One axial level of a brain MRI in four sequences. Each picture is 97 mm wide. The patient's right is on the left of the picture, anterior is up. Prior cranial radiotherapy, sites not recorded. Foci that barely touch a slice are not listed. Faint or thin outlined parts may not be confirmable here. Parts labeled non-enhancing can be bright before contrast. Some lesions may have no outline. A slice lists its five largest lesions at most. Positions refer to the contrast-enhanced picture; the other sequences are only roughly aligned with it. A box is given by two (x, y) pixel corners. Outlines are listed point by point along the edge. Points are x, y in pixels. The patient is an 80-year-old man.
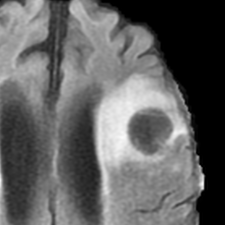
FLAIR image.
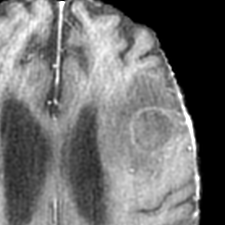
T1-weighted post-gadolinium image.
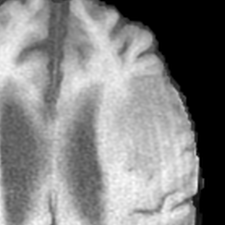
Pre-contrast T1-weighted image.
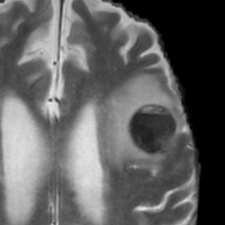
T2-weighted image.
{"lesion 1": "sheet-like enhancing lesion over the left frontal region, 61 mm from end to end in three parts, rim-enhancing, edema 41 × 40 mm beside it; parts at box (128, 105)-(177, 157) and box (172, 73)-(175, 79) and outline (174, 83) (177, 83) (180, 86) (180, 92) (183, 96) (185, 107) (188, 112) (188, 115) (191, 118) (191, 124) (195, 133) (195, 145) (196, 146) (195, 158) (198, 161) (198, 174) (200, 177) (199, 180) (199, 192) (198, 182) (194, 178) (194, 166) (193, 165) (194, 161) (193, 160) (193, 148) (191, 145) (191, 133) (188, 128) (188, 125) (185, 121) (185, 117) (183, 115) (183, 108) (181, 106) (180, 98)"}